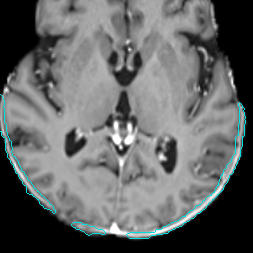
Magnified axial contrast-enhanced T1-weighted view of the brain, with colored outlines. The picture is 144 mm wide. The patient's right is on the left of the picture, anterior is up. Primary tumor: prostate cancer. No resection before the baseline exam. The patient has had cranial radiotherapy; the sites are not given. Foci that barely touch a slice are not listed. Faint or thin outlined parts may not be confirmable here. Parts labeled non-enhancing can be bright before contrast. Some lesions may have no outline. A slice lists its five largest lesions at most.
Cyan: tumor.
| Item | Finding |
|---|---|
| Lesion 1 | thin, surface-based enhancing metastasis over the right cerebral hemisphere, 99 mm from end to end in two parts in the part shown, faint |
| Lesion 2 | thin, surface-based enhancing metastasis over the left cerebral hemisphere, 100 mm long and up to 5 mm thick |